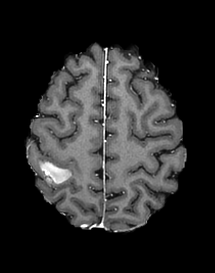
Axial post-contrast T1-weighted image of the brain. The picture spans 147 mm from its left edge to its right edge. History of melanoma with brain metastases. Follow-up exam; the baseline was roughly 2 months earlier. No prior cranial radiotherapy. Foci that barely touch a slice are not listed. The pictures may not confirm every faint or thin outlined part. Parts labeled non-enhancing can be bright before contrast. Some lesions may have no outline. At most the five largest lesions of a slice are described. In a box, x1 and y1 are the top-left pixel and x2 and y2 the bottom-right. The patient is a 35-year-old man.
{"lesion 1": "metastasis in the right frontoparietal region, 24 × 15 mm, with a part labeled non-enhancing; box x1=41 y1=158 x2=73 y2=184"}